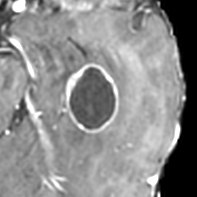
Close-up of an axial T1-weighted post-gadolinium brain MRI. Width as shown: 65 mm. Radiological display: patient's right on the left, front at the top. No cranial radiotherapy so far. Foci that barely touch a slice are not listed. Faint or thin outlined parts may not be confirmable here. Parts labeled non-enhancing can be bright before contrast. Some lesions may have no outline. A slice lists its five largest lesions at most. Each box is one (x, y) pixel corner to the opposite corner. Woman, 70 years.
Findings: There is a ring-enhancing lesion in the left temporal lobe, measuring 24 × 19 mm. It is ring-enhancing. Location in the picture: box (63, 63) to (120, 135).
Impression: Ring-enhancing lesion in the left temporal lobe.